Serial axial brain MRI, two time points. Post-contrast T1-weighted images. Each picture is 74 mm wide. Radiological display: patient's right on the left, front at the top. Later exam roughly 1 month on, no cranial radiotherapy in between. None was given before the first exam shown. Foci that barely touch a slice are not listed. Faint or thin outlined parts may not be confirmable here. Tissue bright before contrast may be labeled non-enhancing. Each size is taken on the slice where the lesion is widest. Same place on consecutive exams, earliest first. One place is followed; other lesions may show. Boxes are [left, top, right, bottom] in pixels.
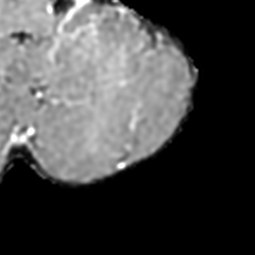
First exam: 3 mm, 0.007 mL, faint, box [117, 78, 126, 88].
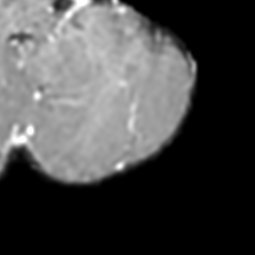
Second exam: 4 mm, 0.007 mL, faint, box [118, 78, 129, 88].
{"lesion": "metastasis in the left cerebellar hemisphere", "second exam": "measures 4 mm against 3 mm before (volume 0.007 to 0.007 mL)"}